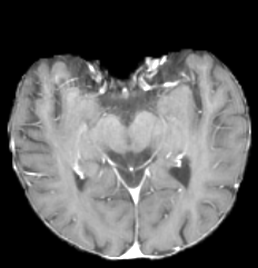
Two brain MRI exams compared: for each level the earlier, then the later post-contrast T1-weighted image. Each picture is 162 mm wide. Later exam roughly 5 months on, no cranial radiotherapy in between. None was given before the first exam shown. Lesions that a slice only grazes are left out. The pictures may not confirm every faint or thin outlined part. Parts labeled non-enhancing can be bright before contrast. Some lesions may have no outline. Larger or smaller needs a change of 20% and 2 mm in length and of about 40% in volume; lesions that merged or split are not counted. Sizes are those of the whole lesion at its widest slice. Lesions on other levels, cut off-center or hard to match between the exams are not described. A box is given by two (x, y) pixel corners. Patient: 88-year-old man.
Level 1, earlier: lesion in the right temporal lobe, 2 mm, faint, box (51, 190)-(53, 194).
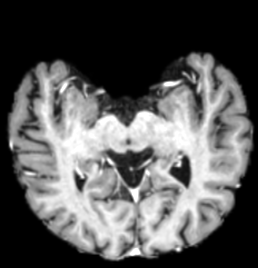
Level 1, later: the lesion in the right temporal lobe measures 3 mm against 2 mm before (volume 0.01 to 0.004 mL), box (51, 191)-(55, 195).
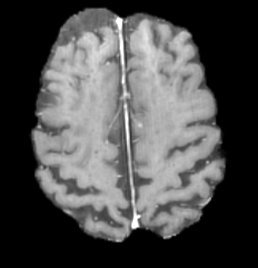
Level 2, earlier: lesion in the paramedian frontal region, 4 mm, box (138, 123)-(142, 128).
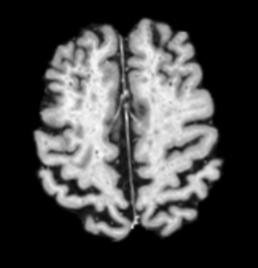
Level 2, later: the lesion in the paramedian frontal region measures 5 mm, previously 4 mm (volume 0.03 to 0.02 mL), box (137, 122)-(144, 127).
- Lesions described: two.